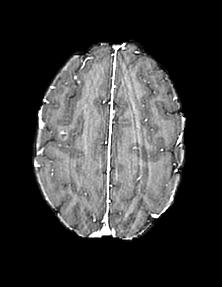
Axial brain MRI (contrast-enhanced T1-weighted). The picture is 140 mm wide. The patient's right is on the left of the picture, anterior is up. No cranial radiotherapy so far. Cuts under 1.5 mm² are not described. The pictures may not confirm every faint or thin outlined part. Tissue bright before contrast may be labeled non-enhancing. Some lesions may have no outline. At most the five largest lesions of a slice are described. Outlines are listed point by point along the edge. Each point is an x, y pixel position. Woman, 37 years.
In the right frontal lobe there is a metastatic lesion, 8 × 7 mm. In the picture: outline 60,129 70,132 65,142 58,139.